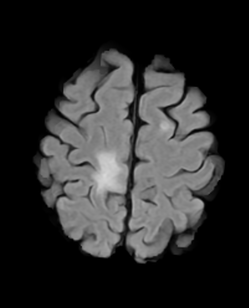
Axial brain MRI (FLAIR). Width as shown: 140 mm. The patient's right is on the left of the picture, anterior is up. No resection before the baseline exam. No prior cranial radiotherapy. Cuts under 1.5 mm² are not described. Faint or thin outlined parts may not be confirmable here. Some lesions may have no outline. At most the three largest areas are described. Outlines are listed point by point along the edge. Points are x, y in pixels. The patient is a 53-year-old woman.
Edema of 25 × 19 mm is seen at this level, with no outlined lesion in it. Extent of the bright signal: outline 102,151 117,154 123,168 122,191 106,191 102,194 97,192 92,175 98,169 97,154. Edema of 6 × 6 mm is seen at this level, with no outlined lesion in it. Extent of the bright signal: outline 164,122 171,124 166,132 160,130 160,124.